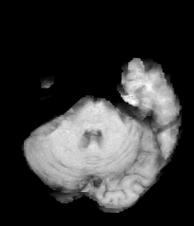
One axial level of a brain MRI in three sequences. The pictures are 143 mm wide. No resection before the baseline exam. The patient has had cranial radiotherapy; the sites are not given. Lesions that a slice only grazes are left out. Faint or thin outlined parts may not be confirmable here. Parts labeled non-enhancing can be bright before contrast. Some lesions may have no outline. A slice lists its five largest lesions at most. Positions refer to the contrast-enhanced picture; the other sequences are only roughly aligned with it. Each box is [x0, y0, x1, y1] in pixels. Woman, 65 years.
Pre-contrast T1-weighted image.
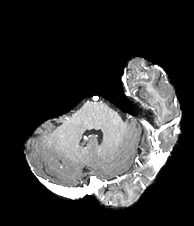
T1-weighted post-gadolinium image.
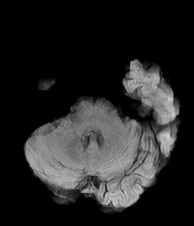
FLAIR image.
{"lesion 1": "enhancing nodule in the left temporal lobe, 11 × 8 mm in three parts; parts at box [136, 69, 139, 72] and box [136, 75, 139, 79] and box [140, 72, 148, 79]"}